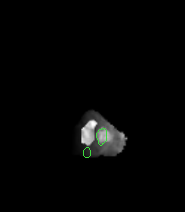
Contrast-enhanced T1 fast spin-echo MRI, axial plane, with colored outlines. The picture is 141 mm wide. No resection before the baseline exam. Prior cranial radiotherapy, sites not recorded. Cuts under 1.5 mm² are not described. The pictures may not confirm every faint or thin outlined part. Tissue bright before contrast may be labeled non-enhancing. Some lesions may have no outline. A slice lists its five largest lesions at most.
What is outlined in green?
In the right cerebellar hemisphere there is a lesion, 7 × 6 mm. Its enhancement is faint at this level. In the left cerebellar hemisphere there is an enhancing lesion, 13 × 8 mm.